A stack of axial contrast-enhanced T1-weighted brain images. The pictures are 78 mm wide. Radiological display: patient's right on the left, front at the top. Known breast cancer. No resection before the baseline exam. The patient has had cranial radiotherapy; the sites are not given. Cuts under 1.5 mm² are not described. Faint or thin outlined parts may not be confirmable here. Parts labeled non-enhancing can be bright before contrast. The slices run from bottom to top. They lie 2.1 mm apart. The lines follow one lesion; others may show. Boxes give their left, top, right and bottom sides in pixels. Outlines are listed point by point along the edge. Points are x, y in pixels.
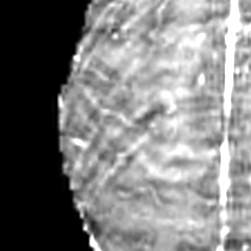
Slice 1: the lesion has no outline here.
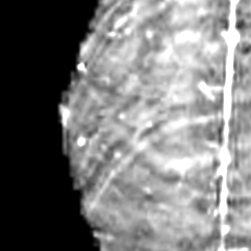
Slice 2: 2 mm, box left=129, top=87, right=134, bottom=91.
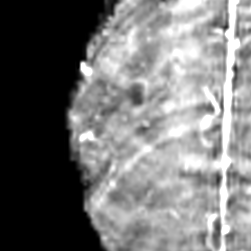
Slice 3: 11 × 10 mm, with a non-enhancing core, outline (128, 80) (147, 80) (150, 84) (150, 92) (143, 99) (147, 103) (143, 111) (134, 112) (125, 104) (123, 87).
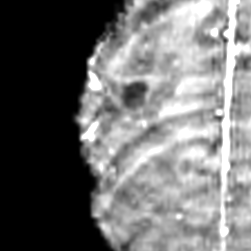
Slice 4: 13 × 12 mm, with a non-enhancing core, outline (127, 75) (145, 75) (154, 85) (150, 101) (143, 107) (141, 114) (125, 111) (120, 103) (118, 89) (124, 88) (120, 82).
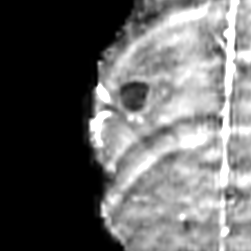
Slice 5: 15 × 12 mm, with a non-enhancing core, outline (131, 75) (149, 80) (154, 92) (152, 108) (141, 123) (127, 120) (116, 107) (116, 86).
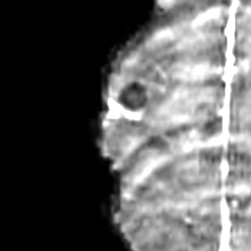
Slice 6: 14 × 12 mm, with a non-enhancing core, outline (123, 78) (147, 80) (150, 84) (150, 103) (140, 120) (125, 120) (114, 105) (114, 91).
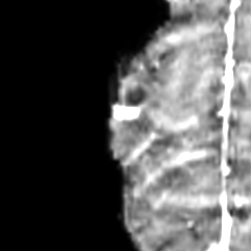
Slice 7: 12 × 10 mm, with a non-enhancing core, outline (129, 76) (147, 90) (147, 107) (143, 111) (125, 112) (120, 106) (120, 84).
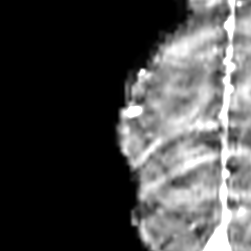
Slice 8: 8 × 4 mm, outline (136, 85) (143, 88) (140, 109) (134, 109) (131, 105) (131, 89).
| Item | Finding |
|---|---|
| Lesion | largely non-enhancing lesion in the right frontal lobe |
| Size | 15 × 12 mm axial, 14 mm high, 1.2 mL |
| Non-enhancing core | 52% |